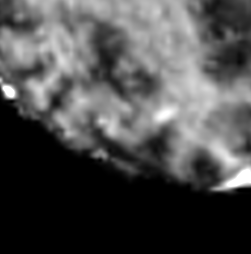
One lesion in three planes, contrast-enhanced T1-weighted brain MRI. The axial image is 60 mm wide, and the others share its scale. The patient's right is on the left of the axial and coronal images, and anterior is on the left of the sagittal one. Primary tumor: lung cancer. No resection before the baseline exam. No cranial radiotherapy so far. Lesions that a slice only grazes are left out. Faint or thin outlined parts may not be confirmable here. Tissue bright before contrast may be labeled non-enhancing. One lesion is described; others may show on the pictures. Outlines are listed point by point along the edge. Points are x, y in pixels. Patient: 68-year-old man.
Axial: 8 × 5 mm, outline 162,102 177,102 179,109 167,122 154,123 152,112 158,109.
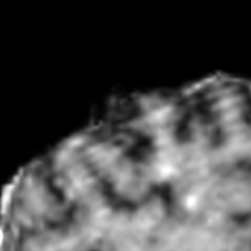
Coronal: 6 × 4 mm, outline 153,164 172,164 177,172 171,176 154,176.
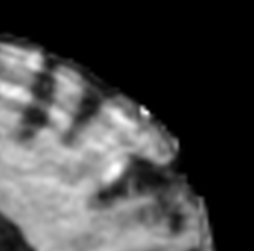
Sagittal: 6 × 3 mm, outline 112,164 124,166 120,174 104,180 101,168.
The images show a metastasis in the right parietal lobe. Overall size: 8 × 5 mm axially, 4 mm craniocaudally; volume 0.06 mL.